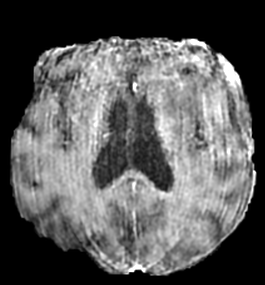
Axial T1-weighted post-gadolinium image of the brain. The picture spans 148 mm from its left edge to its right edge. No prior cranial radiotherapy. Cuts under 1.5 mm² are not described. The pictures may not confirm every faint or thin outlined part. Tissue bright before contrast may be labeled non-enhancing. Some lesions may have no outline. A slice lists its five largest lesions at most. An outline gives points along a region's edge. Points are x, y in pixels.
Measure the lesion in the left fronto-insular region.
About 11 × 10 mm.
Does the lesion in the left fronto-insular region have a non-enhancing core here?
No non-enhancing core is outlined in it.